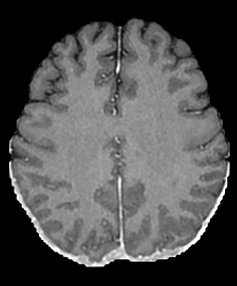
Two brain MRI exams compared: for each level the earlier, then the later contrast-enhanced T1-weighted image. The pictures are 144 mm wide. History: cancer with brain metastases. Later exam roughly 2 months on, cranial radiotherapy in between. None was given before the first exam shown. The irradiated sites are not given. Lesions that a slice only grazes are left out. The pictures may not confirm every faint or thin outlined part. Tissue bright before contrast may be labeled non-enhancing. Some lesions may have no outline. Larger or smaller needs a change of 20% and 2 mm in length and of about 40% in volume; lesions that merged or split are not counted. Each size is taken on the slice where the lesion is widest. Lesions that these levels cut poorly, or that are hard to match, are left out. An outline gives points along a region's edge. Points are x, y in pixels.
Level 1, earlier: lesion over the left cerebral hemisphere, 86 mm, outline (229, 164) (230, 175) (227, 178) (225, 195) (215, 214) (210, 219) (210, 222) (205, 232) (201, 236) (201, 239) (184, 253) (181, 253) (175, 257) (160, 259) (155, 262) (136, 261) (135, 260) (138, 256) (149, 256) (156, 250) (161, 252) (163, 249) (172, 250) (177, 247) (183, 247) (196, 237) (197, 232) (202, 227) (203, 221) (212, 211) (220, 192) (224, 188); lesion over the right parieto-occipital region, 95 mm, parts at outline (9, 162) (11, 162) (11, 165) (9, 165) and outline (10, 166) (13, 177) (16, 179) (15, 182) (23, 196) (25, 205) (38, 220) (42, 230) (51, 241) (64, 252) (74, 256) (86, 255) (93, 263) (98, 263) (105, 256) (105, 266) (86, 266) (84, 264) (78, 264) (58, 253) (55, 253) (42, 241) (22, 205) (17, 201) (17, 195) (14, 193) (14, 188) (11, 185) (11, 179) (9, 178).
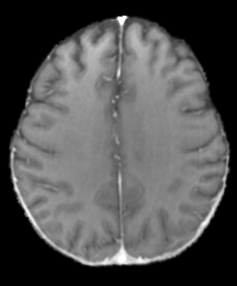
Level 1, later: the lesion over the left cerebral hemisphere measures 76 mm against 86 mm before (volume 13 to 9.5 mL), parts at outline (223, 189) (224, 195) (212, 220) (209, 223) (209, 226) (203, 232) (203, 234) (197, 240) (196, 243) (177, 257) (172, 257) (162, 261) (151, 262) (147, 264) (139, 264) (140, 257) (145, 259) (160, 256) (169, 251) (173, 253) (188, 243) (195, 236) (197, 230) (201, 227) (201, 224) (206, 219) (209, 212) (212, 209) (212, 206) (215, 203) (215, 197) and outline (223, 177) (226, 177) (226, 187) (224, 187); the lesion over the right parieto-occipital region has shrunk from 95 to 73 mm (volume 10 to 6.2 mL), outline (14, 187) (18, 188) (23, 201) (29, 209) (31, 215) (38, 226) (40, 227) (40, 229) (55, 244) (76, 256) (80, 256) (84, 259) (86, 259) (89, 262) (101, 262) (104, 261) (104, 265) (84, 265) (82, 263) (80, 263) (71, 258) (70, 256) (62, 254) (43, 239) (40, 233) (32, 225) (28, 216) (21, 206) (19, 198) (14, 191).
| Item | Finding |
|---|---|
| Outlined metastases | 2 earlier, 2 later |
| Their volume | 23 to 16 mL |
| Changes | one smaller |